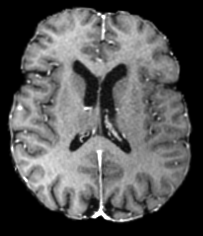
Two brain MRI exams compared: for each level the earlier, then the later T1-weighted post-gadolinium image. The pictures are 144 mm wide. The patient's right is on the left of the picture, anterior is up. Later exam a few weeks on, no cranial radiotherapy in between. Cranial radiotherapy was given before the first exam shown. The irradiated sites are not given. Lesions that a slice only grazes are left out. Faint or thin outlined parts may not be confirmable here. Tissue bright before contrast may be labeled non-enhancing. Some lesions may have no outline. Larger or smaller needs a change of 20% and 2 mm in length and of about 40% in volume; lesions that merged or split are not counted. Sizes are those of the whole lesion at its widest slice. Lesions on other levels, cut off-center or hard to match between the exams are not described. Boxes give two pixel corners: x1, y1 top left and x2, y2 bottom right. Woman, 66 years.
Level 1, earlier: lesion in the right frontoparietal region, 6 mm, box x1=16 y1=104 x2=23 y2=112.
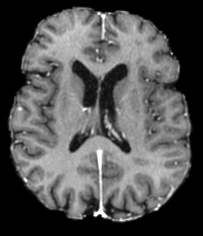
Level 1, later: the lesion in the right frontoparietal region measures 4 mm against 6 mm before (volume 0.05 to 0.03 mL), box x1=18 y1=106 x2=23 y2=111.
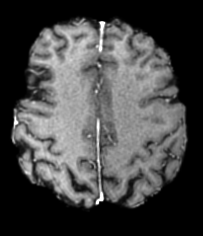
Level 2, earlier: lesion in the right frontal lobe, 4 mm, box x1=31 y1=101 x2=36 y2=105.
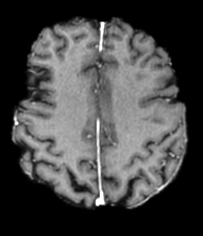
Level 2, later: the lesion in the right frontal lobe measures 3 mm against 4 mm before (volume 0.01 to 0.01 mL), box x1=32 y1=102 x2=35 y2=105.
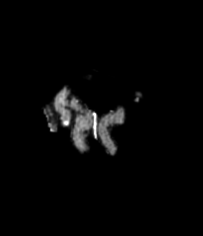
Level 3, earlier: lesion in the right frontal region, 5 mm, box x1=62 y1=120 x2=69 y2=126.
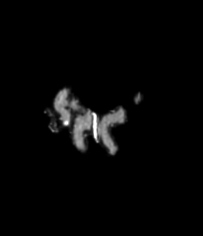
Level 3, later: the lesion in the right frontal region shows no clear change in size (5 mm, previously 5 mm), box x1=64 y1=120 x2=69 y2=125.
Among the lesions described: one stable.